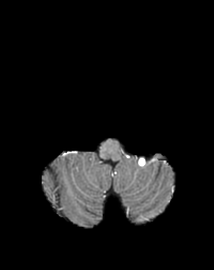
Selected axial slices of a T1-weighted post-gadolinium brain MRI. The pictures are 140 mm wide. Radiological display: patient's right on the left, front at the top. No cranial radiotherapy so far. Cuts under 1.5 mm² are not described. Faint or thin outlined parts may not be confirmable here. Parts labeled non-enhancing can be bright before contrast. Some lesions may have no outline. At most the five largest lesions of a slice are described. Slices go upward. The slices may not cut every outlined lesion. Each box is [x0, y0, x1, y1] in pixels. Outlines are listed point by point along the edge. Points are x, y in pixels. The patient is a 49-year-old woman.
Slice 1: No metastasis recorded here.
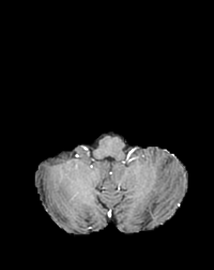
Slice 2: No metastasis is outlined at this level.
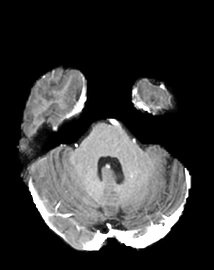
Slice 3: No metastasis recorded here.
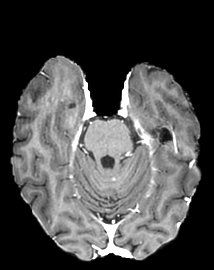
Slice 4: Enhancing nodule in the cerebellum near the midline, 4 mm, box [111, 176, 117, 181].
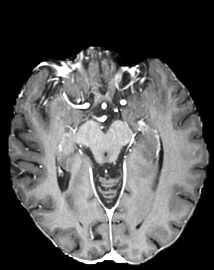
Slice 5: Poorly enhancing lesion in the left temporal lobe, 3 mm, box [192, 151, 196, 155].
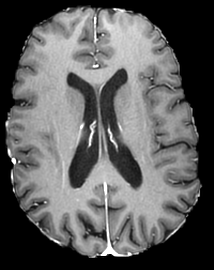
Slice 6: Poorly enhancing lesion in the right parietal lobe, 3 mm, box [76, 198, 79, 202].
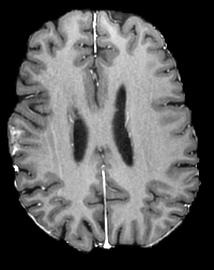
Slice 7: Enhancement along the surgical cavity over the right parietal region, 4 mm, box [13, 149, 17, 155]; surgical cavity in the right frontoparietal region, 10 × 7 mm; parts at outline 10,126 15,126 15,128 16,129 18,129 21,131 21,134 19,134 18,135 20,137 14,137 13,138 15,139 15,141 13,141 12,139 12,135 13,134 10,132 and outline 16,143 21,143 22,148 19,150 13,148 13,144 and outline 18,117 20,117 22,119 22,120 27,124 27,126 23,129 20,129 20,126 23,124 19,121 18,122 18,126 15,125 16,123 16,120 18,118.
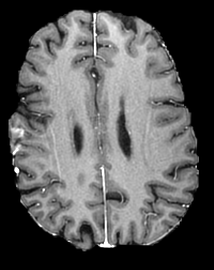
Slice 8: Enhancement along the surgical cavity over the right parietal region, 5 mm, box [13, 149, 18, 155]; enhancing tissue at the cavity margin in the right frontoparietal region, 5 × 4 mm, outline 19,129 25,131 22,138 17,136 20,132; surgical cavity in the right frontoparietal region, 10 × 7 mm; parts at outline 10,126 17,126 16,128 20,131 13,138 16,139 15,141 11,139 13,134 and outline 16,143 20,143 20,144 22,145 22,148 19,149 18,147 16,149 14,149 14,146 and outline 21,120 26,124 26,128 23,130 20,129.
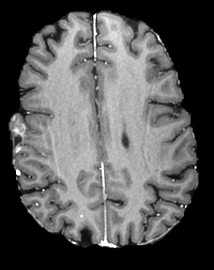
Slice 9: Enhancement along the surgical cavity in the right frontoparietal region, 3 mm, box [17, 134, 22, 135]; metastasis in the right parietal lobe, 3 mm, box [79, 215, 83, 218]; surgical cavity in the right frontoparietal region, 12 × 10 mm; parts at outline 17,119 20,119 26,125 26,128 28,131 26,132 27,135 25,134 16,134 15,137 13,137 13,131 14,130 13,126 15,125 19,126 20,125 20,124 and outline 17,143 20,143 20,144 22,145 22,148 21,148 19,150 19,151 16,151 17,149 16,148 14,149 15,144.
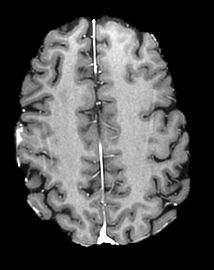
Slice 10: Enhancement along the surgical cavity over the right frontoparietal region, 10 × 5 mm, outline 20,128 22,128 22,132 20,132 19,133 22,137 22,141 17,142 18,137 16,132 18,132.
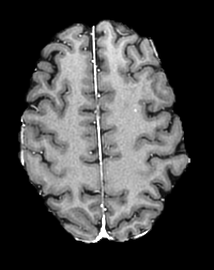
Slice 11: Enhancing lesion in the left frontal lobe, 2 mm, box [134, 109, 137, 112].
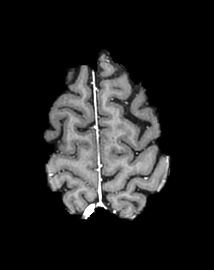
Slice 12: No metastasis is outlined at this level.
Findings: Five metastases are outlined on this exam, with a total volume of 0.05 mL. The largest by volume lies in the cerebellum near the midline and measures 4 mm. Four lie above the tentorium and one below it. Surgical cavity in the right frontoparietal region, 22 × 11 mm, with 0.20 mL of enhancing tissue at its margin.
Impression: Multiple brain metastases.